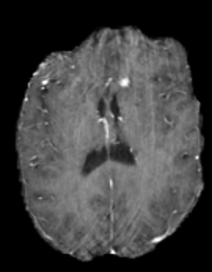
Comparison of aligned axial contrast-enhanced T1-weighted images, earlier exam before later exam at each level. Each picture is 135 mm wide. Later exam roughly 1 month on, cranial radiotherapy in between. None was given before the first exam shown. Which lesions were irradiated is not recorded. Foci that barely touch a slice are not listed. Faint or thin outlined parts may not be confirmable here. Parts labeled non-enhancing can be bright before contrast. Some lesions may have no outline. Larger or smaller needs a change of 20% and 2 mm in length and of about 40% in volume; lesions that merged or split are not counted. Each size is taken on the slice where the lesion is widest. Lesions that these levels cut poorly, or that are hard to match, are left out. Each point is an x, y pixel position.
Level 1, earlier: lesion in the left cerebral hemisphere, 8 mm, (124, 82).
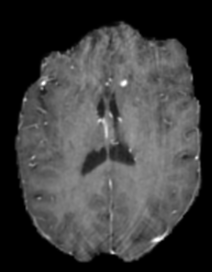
Level 1, later: the lesion in the left cerebral hemisphere measures 7 mm, previously 8 mm (volume 0.21 to 0.10 mL), (123, 83).
Outlined metastases on the whole exam: one earlier, one now. Their total volume went from 0.21 to 0.10 mL.